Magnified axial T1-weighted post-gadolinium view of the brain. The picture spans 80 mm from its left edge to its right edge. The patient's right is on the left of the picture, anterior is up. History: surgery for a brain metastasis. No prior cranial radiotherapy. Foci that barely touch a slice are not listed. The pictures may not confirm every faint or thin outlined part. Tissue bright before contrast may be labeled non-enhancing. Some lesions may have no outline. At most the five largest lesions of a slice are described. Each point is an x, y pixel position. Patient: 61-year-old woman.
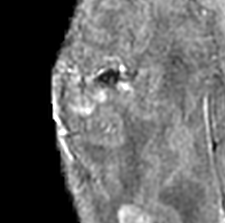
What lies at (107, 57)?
Enhancement along the surgical cavity, 10 × 4 mm in two parts, lies in the right frontal lobe.